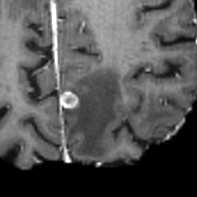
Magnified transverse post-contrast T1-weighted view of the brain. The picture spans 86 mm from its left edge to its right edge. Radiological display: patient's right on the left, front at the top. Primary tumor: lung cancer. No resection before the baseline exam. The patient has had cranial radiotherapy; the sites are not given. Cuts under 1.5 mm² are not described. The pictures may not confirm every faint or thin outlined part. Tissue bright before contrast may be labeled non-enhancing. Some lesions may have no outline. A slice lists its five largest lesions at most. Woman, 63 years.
In the left parietal lobe there is an enhancing lesion, 10 × 9 mm. A non-enhancing core lies within it.